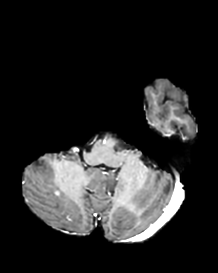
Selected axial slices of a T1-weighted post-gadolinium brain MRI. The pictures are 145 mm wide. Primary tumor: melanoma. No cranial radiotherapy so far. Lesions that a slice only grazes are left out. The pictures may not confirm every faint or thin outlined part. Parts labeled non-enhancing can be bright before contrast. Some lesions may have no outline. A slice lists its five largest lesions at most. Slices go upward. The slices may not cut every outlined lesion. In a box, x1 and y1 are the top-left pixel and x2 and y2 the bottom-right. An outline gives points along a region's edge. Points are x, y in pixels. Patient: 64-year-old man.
Slice 1: Enhancing lesion in the right cerebellar hemisphere, 5 × 4 mm.
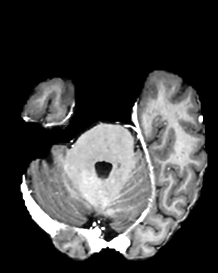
Slice 2: No lesion marked on this slice.
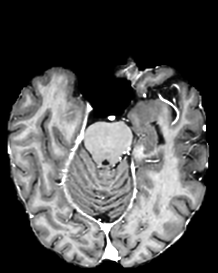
Slice 3: No lesion marked on this slice.
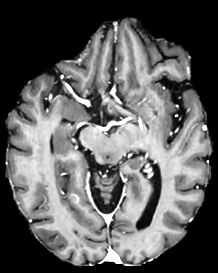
Slice 4: Metastasis in the right occipital lobe, 9 × 6 mm.
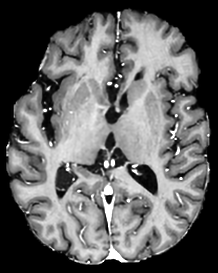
Slice 5: No metastasis recorded here.
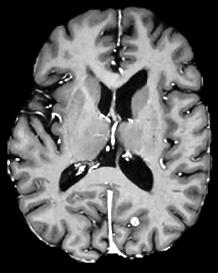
Slice 6: Metastasis in the left parieto-occipital region, 8 × 7 mm.
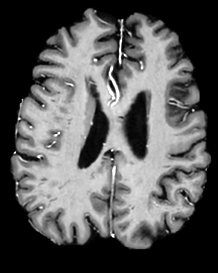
Slice 7: No metastasis recorded here.
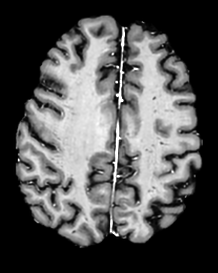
Slice 8: No lesion marked on this slice.
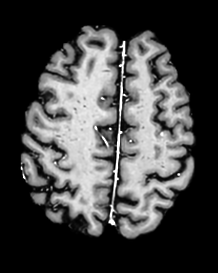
Slice 9: Enhancing nodule in the left frontal lobe, 4 mm; enhancing lesion in the left frontal region, 3 mm.
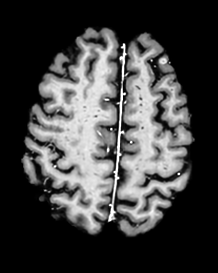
Slice 10: Enhancing nodule in the left frontal region, 6 × 5 mm.
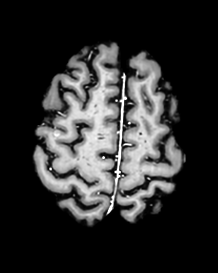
Slice 11: Metastasis in the right frontal lobe, 6 × 5 mm.
Six metastases are outlined on this exam, with a total volume of 0.49 mL. The largest by volume lies in the right occipital lobe and measures 9 × 6 mm. Five lie above the tentorium and one below it.